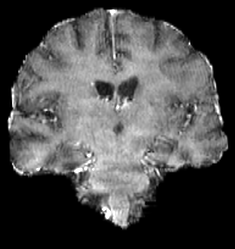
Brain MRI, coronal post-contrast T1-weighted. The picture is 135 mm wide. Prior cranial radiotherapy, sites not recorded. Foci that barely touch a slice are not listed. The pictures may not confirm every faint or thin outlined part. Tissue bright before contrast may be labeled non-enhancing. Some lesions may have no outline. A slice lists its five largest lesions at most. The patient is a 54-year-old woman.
- This slice shows two metastases.
- There is a plaque-like enhancing deposit over the right temporoparietal region, measuring 26 mm long and up to 3 mm thick.
- Over the left frontal region there is a thin, surface-based enhancing metastasis, 11 mm long and up to 2 mm thick.